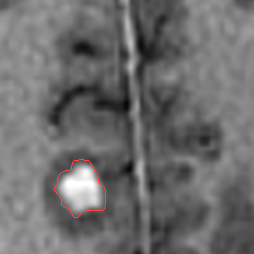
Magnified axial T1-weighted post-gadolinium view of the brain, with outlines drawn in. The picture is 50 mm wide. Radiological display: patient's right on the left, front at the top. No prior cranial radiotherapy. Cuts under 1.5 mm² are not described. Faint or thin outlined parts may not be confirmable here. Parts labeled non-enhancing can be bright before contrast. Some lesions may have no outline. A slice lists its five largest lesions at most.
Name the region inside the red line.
In the right parietal lobe there is an enhancing metastasis, 12 × 11 mm.